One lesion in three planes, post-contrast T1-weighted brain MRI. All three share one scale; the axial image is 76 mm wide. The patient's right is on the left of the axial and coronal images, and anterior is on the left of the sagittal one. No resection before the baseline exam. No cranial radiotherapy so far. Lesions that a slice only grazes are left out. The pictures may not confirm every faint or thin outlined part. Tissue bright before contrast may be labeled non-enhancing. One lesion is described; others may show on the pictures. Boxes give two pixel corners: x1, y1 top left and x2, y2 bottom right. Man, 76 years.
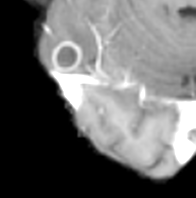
Axial: 14 × 13 mm, box x1=52 y1=41 x2=83 y2=72.
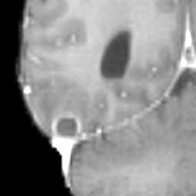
Coronal: 14 × 12 mm, box x1=52 y1=112 x2=83 y2=138.
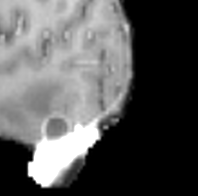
Sagittal: 13 × 11 mm, faint, box x1=41 y1=112 x2=72 y2=138.
There is a centrally non-enhancing metastasis in the right temporal lobe. It measures 14 × 13 mm in the axial plane and 10 mm in total height, with a volume of 0.83 mL. About 36% of the lesion does not enhance.